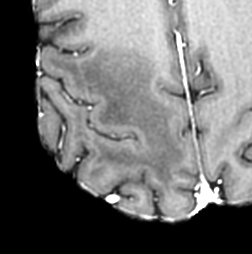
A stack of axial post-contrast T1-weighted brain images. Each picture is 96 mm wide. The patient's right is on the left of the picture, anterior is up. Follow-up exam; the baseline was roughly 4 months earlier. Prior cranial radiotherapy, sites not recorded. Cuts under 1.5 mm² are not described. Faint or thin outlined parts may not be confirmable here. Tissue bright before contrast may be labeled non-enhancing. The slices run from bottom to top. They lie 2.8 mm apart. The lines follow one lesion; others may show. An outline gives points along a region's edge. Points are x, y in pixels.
Slice 1: the lesion has no outline here.
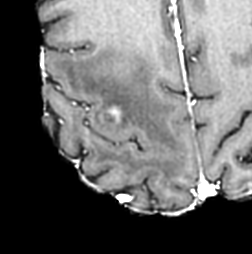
Slice 2: 10 × 9 mm, with a non-enhancing core, outline 109,106 117,106 123,111 123,120 117,128 108,128 99,121 99,110.
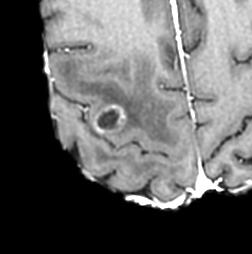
Slice 3: 15 × 12 mm, with a non-enhancing core, outline 105,104 122,106 127,114 127,124 122,132 101,138 90,128 89,121.
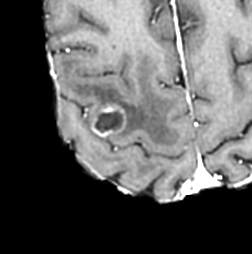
Slice 4: 16 × 13 mm, with a non-enhancing core, outline 107,104 118,104 126,110 127,126 122,134 101,139 90,132 89,125 97,110.
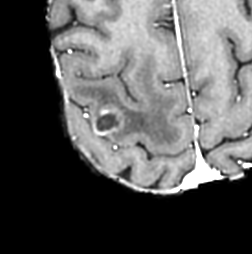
Slice 5: 16 × 14 mm, with a non-enhancing core, outline 105,104 124,110 130,121 115,141 95,137 89,128 91,115.
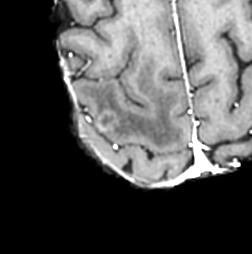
Slice 6: 11 × 9 mm, with a non-enhancing core, outline 104,110 113,110 123,118 119,128 111,134 103,134 95,128 97,116.
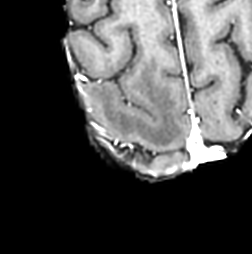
Slice 7: the lesion has no outline here.
- There is a ring-enhancing lesion in the right frontoparietal region.
- Overall size: 16 × 14 mm axially, 15 mm craniocaudally; volume 1.5 mL.
- About 37% of the lesion does not enhance.